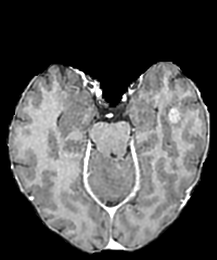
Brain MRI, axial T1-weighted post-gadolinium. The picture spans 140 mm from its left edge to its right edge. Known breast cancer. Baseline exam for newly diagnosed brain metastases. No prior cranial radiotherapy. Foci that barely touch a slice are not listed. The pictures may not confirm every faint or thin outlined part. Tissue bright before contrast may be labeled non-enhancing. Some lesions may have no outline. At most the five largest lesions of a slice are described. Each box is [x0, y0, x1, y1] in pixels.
- There is a metastasis in the left temporal lobe, measuring 11 × 8 mm. In the picture: box [169, 107, 181, 123].